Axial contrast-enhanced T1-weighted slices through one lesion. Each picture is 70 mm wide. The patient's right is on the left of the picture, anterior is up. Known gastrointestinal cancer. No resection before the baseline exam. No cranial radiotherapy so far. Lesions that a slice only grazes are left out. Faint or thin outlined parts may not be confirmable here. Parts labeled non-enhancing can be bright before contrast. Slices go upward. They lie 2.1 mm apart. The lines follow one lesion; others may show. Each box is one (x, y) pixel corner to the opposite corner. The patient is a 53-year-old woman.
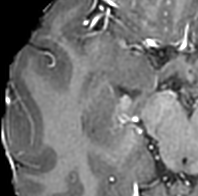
Slice 1: the lesion has no outline here.
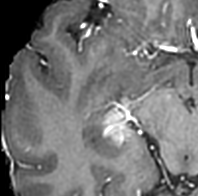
Slice 2: 10 × 10 mm, box (106, 118) to (134, 146).
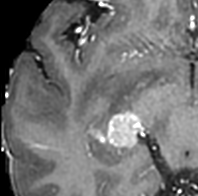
Slice 3: 15 × 14 mm, box (106, 110) to (145, 149).
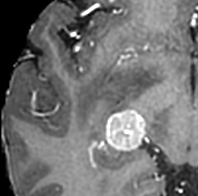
Slice 4: 16 × 15 mm, box (104, 110) to (148, 151).
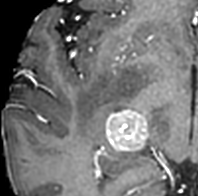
Slice 5: 17 × 16 mm, box (106, 110) to (149, 153).
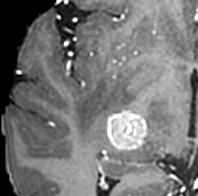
Slice 6: 17 × 16 mm, box (106, 110) to (148, 151).
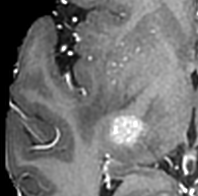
Slice 7: 14 × 13 mm, box (108, 114) to (146, 148).
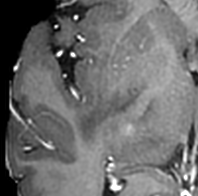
Slice 8: 7 × 6 mm, faint, box (118, 122) to (136, 138).
- The images show an enhancing lesion in the right cerebral hemisphere.
- It measures 17 × 16 mm in the axial plane and 14 mm in total height, with a volume of 1.9 mL.